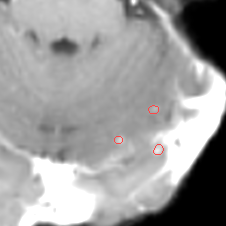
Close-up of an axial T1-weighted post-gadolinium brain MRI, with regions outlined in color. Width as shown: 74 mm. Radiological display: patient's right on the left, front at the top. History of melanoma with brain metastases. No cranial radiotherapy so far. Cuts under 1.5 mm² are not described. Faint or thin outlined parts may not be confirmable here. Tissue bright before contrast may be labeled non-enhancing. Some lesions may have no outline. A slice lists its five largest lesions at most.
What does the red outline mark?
A metastasis near the tentorium on the left measures 2 mm. There is a poorly enhancing lesion near the tentorium on the left, measuring 3 mm. A faint lesion near the tentorium on the left measures 3 mm.